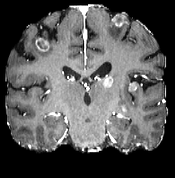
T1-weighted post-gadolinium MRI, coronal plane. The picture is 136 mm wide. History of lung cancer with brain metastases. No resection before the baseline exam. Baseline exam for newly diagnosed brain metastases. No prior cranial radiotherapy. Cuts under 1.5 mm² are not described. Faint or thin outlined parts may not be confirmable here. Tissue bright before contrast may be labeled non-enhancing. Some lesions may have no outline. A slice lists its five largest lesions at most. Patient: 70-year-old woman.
This slice shows five metastases. There is an enhancing metastasis in the right frontoparietal region, measuring 13 × 10 mm. A rim of enhancement surrounds a non-enhancing core. In the left deep gray matter there is a metastatic lesion, 10 × 8 mm. A metastatic lesion in the left frontoparietal region measures 14 × 12 mm. Its center does not enhance. An enhancing lesion, 4 mm, lies in the left cerebral hemisphere. There is an enhancing metastasis in the left cerebral hemisphere, measuring 10 × 8 mm.